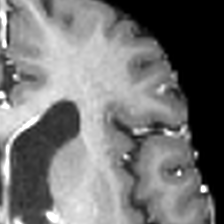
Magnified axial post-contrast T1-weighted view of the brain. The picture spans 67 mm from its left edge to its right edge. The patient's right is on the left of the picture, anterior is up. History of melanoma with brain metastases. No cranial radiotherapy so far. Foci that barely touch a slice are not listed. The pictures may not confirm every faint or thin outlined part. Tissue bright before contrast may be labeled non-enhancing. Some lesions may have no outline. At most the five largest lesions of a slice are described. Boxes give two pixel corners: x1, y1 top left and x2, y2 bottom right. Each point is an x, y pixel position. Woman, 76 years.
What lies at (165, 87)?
An enhancing metastasis, 4 mm, lies in the left frontal lobe.
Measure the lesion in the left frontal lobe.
About 4 mm.
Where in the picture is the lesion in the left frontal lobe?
Box x1=157 y1=84 x2=169 y2=94.